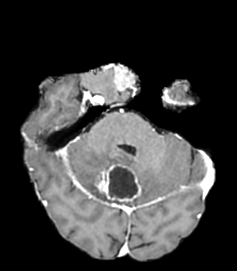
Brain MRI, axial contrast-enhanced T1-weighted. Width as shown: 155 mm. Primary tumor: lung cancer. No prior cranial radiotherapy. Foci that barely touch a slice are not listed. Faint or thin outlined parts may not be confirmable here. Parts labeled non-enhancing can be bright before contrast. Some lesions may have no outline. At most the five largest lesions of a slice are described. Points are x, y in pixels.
{"lesion 1": "metastasis in the medial cerebellum, mostly on the right, 30 × 25 mm, rim-enhancing; (119, 183)"}